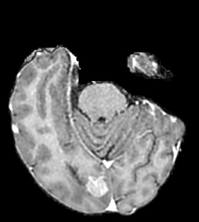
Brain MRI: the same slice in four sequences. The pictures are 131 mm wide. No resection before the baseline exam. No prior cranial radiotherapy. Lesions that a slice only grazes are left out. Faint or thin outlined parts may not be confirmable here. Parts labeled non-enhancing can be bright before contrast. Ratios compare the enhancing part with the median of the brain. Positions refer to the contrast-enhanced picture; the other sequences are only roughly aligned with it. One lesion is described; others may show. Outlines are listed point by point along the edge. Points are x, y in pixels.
T1-weighted post-gadolinium image.
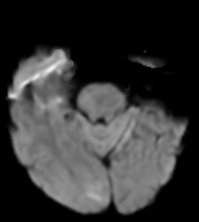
Diffusion-weighted image.
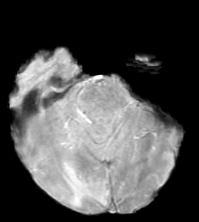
Susceptibility-weighted image.
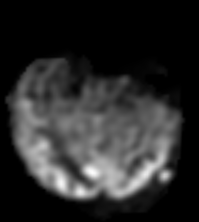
Arterial spin labeling perfusion image.
- In the right cerebral hemisphere there is a metastasis, 17 × 14 mm. In the picture: outline (87, 176) (93, 176) (94, 178) (103, 176) (103, 179) (108, 185) (107, 193) (101, 197) (94, 197) (89, 193) (86, 189).
- There is no marked susceptibility signal loss in it.
- The ASL signal of the enhancing part is about 1.8 times that of brain.